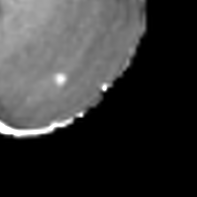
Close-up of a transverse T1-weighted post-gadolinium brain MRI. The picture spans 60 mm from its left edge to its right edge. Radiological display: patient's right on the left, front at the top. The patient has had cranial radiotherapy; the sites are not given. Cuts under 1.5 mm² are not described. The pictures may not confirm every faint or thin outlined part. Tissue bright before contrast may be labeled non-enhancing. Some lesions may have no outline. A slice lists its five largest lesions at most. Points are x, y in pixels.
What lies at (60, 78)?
An enhancing lesion in the left cerebellar hemisphere measures 5 × 5 mm.
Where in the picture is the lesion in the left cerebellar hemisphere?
(60, 78).
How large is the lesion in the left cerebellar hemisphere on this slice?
About 5 × 5 mm.